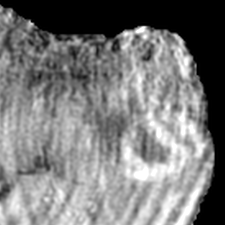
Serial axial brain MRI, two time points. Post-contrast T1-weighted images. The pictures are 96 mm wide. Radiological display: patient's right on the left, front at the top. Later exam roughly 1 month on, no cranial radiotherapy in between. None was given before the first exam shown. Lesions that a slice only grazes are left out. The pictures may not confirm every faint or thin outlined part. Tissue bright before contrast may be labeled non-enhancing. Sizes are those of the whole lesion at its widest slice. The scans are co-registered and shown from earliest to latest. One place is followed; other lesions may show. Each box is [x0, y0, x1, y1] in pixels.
First exam: 46 × 30 mm, 19 mL, box [121, 79, 202, 184].
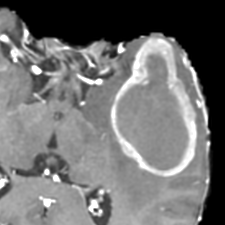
Second exam: 62 × 35 mm, 45 mL, box [111, 39, 197, 177].
Findings: The images follow outlined tumor tissue touching the cavity in the left cerebral hemisphere. On the second exam, it increased from 46 to 62 mm (volume 19 to 45 mL).
Impression: Larger lesion in the left cerebral hemisphere.